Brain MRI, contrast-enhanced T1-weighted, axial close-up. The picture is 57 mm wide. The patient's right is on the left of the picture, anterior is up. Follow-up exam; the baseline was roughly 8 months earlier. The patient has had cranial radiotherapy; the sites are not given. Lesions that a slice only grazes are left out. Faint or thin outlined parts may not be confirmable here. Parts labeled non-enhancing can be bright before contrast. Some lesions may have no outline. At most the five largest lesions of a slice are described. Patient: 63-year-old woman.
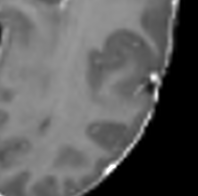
{"lesion 1": "plaque-like enhancing deposit over the left cerebral hemisphere, 59 mm from end to end in three parts"}